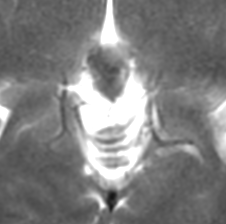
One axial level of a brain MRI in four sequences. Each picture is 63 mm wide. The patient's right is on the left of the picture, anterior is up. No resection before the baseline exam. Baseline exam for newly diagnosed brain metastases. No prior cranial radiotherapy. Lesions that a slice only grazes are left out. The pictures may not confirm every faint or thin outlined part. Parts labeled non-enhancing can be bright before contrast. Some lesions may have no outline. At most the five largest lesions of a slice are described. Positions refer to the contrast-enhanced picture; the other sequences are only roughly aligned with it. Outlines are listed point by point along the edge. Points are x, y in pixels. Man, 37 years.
T2-weighted image.
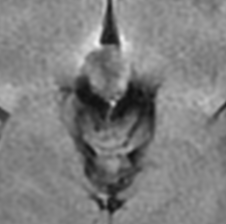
T2 FLAIR image.
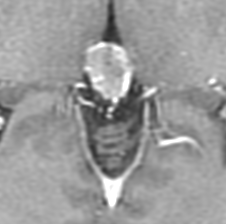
T1-weighted post-gadolinium image.
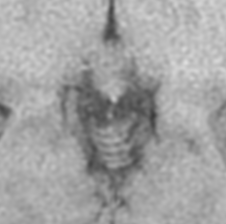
Pre-contrast T1-weighted image.
{"lesion 1": "metastatic lesion near the midline, 18 × 13 mm, edema 12 × 6 mm beside it; outline 93,42 114,42 127,55 132,79 126,97 109,100 94,90 84,70"}